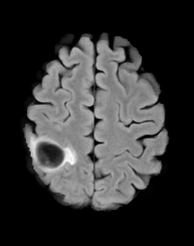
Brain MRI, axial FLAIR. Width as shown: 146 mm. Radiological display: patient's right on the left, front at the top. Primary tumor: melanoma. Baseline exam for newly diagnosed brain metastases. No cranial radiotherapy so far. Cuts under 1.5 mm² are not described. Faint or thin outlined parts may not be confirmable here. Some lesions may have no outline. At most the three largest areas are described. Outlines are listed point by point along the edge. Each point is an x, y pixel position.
{"edema 1": "40 × 27 mm in the right frontoparietal region; outline 30,136 48,136 63,146 72,147 76,152 76,164 67,164 56,174 42,172 34,164 28,149, leaving out outline 40,142 54,144 62,149 64,160 61,165 55,168 39,167 36,147"}